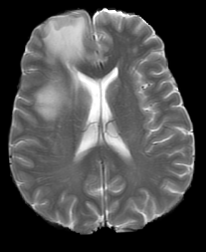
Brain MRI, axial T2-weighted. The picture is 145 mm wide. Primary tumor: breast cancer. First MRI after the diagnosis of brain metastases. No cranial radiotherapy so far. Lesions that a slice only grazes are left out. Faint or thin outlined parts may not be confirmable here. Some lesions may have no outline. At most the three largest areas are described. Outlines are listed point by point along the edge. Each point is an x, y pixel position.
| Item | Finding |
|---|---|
| Edema 1 | 80 × 37 mm; outline 71,12 83,12 88,18 84,34 85,51 75,62 83,85 76,105 70,110 65,108 60,116 49,121 36,110 36,92 59,73 68,85 71,74 60,56 56,58 55,65 48,62 45,25 50,18 |